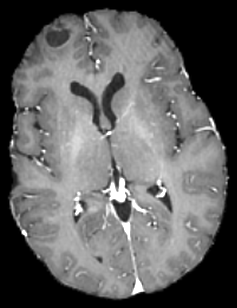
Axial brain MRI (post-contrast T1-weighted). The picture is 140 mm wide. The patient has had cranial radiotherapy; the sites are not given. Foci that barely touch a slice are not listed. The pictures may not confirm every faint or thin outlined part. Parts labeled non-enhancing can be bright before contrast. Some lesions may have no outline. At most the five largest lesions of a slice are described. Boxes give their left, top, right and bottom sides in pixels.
Findings: In the right frontal lobe there is a largely non-enhancing lesion, 19 × 15 mm. Location in the picture: box left=44, top=21, right=72, bottom=51.
Impression: Largely non-enhancing lesion in the right frontal lobe.